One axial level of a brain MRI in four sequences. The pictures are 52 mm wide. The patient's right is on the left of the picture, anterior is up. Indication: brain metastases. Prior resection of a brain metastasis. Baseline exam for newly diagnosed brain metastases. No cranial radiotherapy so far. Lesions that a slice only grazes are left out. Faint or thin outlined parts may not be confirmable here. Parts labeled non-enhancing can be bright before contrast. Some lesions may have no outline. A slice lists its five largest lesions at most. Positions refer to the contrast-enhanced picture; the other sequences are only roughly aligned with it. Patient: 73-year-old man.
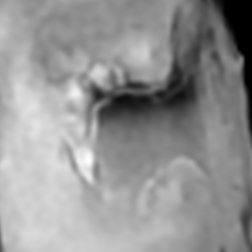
FLAIR image.
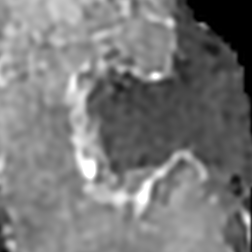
T1-weighted post-gadolinium image.
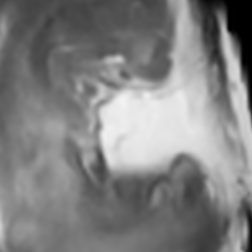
T2-weighted image.
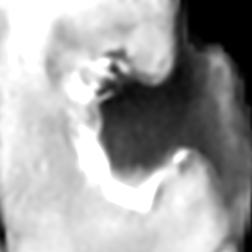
Pre-contrast T1-weighted image.
Findings: A resection cavity of 33 × 25 mm lies in the left fronto-insular region. T2/FLAIR-bright signal of 64 × 53 mm, edema or treatment change, borders it.
Impression: Surgical cavity.